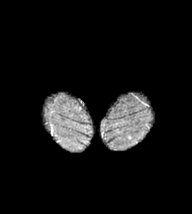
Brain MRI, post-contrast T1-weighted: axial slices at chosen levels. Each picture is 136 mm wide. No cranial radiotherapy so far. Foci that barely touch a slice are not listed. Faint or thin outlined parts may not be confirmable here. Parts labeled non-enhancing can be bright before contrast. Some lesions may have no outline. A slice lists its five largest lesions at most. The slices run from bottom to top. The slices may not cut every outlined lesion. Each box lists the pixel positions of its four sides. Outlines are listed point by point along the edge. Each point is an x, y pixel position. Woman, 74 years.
Slice 1: Enhancing metastasis in the left cerebellar hemisphere, 3 mm.
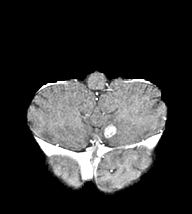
Slice 2: Enhancing metastasis in the left cerebellar hemisphere, 12 × 10 mm.
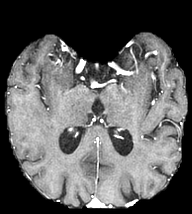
Slice 3: No metastasis is outlined at this level.
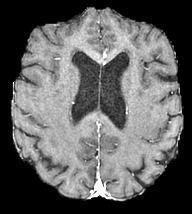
Slice 4: Enhancing metastasis in the left parietal lobe, 4 mm.
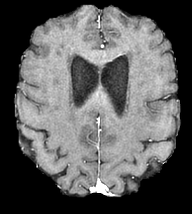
Slice 5: No lesion marked on this slice.
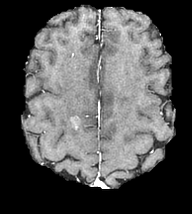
Slice 6: Metastasis in the right frontal lobe, 11 × 8 mm.
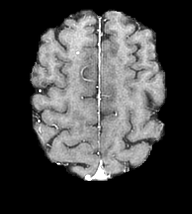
Slice 7: Poorly enhancing lesion in the right frontal lobe, 4 mm, box left=75, top=122, right=79, bottom=127.
Findings: Number of metastases: four; total tumor volume 1.1 mL. The largest by volume, 12 × 10 mm, is in the left cerebellar hemisphere. Two lie above the tentorium and two below it.
Impression: Multiple brain metastases.